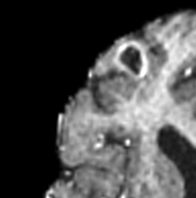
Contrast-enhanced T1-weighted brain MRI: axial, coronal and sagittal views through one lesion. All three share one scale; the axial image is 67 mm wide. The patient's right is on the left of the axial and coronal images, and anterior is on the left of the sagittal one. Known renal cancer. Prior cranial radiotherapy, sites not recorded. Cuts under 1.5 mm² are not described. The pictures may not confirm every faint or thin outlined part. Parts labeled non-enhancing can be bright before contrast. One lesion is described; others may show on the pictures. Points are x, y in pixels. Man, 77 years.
Axial: 14 × 12 mm, (132, 58).
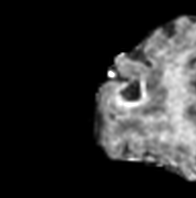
Coronal: 14 × 11 mm, (130, 94).
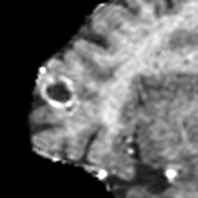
Sagittal: 14 × 12 mm, (59, 92).
- The images show a ring-enhancing lesion in the right frontal lobe.
- It measures 14 × 12 mm in the axial plane and 14 mm in total height, with a volume of 0.90 mL.
- The non-enhancing core makes up 32% of its volume.